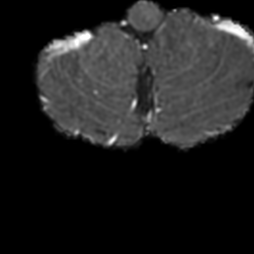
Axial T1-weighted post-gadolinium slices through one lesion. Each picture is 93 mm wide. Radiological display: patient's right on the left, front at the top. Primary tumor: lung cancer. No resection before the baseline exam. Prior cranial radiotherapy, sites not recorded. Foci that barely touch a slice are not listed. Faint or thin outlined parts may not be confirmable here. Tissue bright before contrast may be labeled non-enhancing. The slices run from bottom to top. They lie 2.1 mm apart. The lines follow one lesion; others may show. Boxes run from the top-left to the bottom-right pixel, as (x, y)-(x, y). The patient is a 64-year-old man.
Slice 1: the lesion has no outline here.
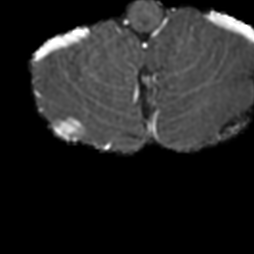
Slice 2: 10 × 8 mm, box (53, 119)-(80, 140).
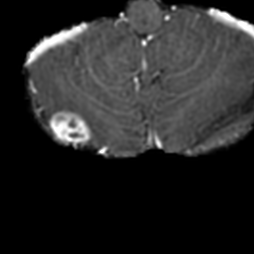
Slice 3: 17 × 13 mm, with a non-enhancing core, box (49, 109)-(94, 146).
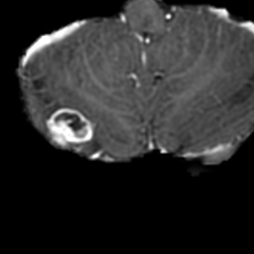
Slice 4: 18 × 15 mm, with a non-enhancing core, box (46, 107)-(95, 147).
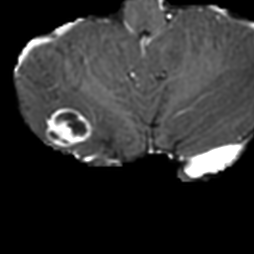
Slice 5: 18 × 15 mm, with a non-enhancing core, box (45, 107)-(94, 147).
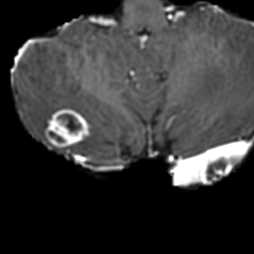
Slice 6: 17 × 14 mm, with a non-enhancing core, box (45, 107)-(90, 147).
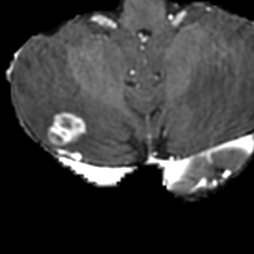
Slice 7: 15 × 12 mm, box (49, 113)-(86, 146).
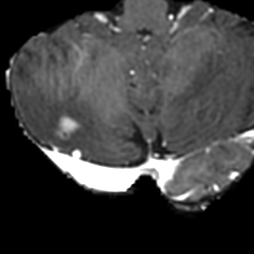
Slice 8: 8 × 7 mm, box (59, 116)-(78, 136).
{"lesion": "metastasis in the right cerebellar hemisphere", "size": "18 × 15 mm axial, 15 mm high, 1.9 mL", "non-enhancing core": "20%"}